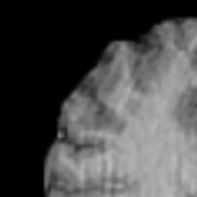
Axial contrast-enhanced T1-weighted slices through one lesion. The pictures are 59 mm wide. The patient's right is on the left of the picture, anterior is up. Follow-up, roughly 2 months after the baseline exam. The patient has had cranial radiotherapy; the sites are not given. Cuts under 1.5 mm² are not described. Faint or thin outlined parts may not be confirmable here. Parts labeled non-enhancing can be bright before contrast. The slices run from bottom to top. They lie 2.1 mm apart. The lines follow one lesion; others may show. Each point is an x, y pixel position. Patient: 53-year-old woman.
Slice 1: the lesion has no outline here.
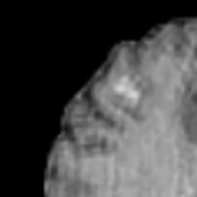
Slice 2: 9 × 7 mm, (125, 88).
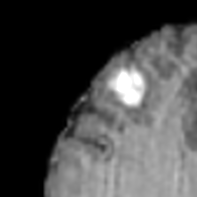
Slice 3: 13 × 12 mm, (129, 85).
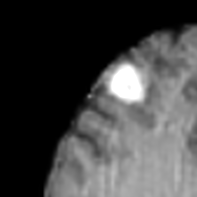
Slice 4: 14 × 13 mm, (127, 82).
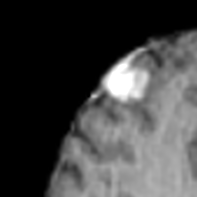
Slice 5: 14 × 14 mm, (127, 82).
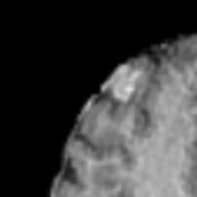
Slice 6: 13 × 11 mm, (123, 84).
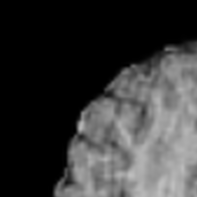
Slice 7: the lesion has no outline here.
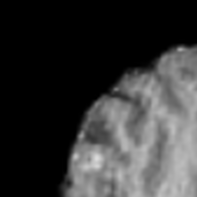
Slice 8: the lesion has no outline here.
{"lesion": "metastasis in the right frontal lobe", "size": "14 × 14 mm axial, 13 mm high, 1.0 mL"}